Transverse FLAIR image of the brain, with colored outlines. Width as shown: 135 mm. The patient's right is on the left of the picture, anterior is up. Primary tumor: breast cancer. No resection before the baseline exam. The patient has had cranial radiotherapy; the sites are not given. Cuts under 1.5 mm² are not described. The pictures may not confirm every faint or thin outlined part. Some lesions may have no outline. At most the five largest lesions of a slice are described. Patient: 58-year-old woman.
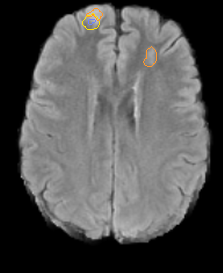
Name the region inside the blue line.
The non-enhancing core, 4 mm.
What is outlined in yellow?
In the right frontal lobe there is a metastasis, 10 × 10 mm.
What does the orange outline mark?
Edema, covering 0.8 cm² of this slice.